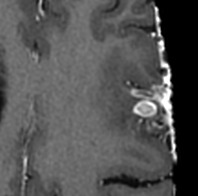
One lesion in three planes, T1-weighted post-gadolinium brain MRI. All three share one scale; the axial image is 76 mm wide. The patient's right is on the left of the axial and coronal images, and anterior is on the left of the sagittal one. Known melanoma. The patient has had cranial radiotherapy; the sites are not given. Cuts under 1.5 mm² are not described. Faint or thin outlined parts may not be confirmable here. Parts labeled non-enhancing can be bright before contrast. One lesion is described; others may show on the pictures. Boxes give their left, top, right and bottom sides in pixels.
Axial: 20 × 16 mm, box left=130, top=85, right=170, bottom=133.
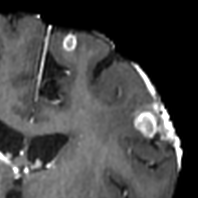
Coronal: 18 × 14 mm, box left=133, top=102, right=172, bottom=141.
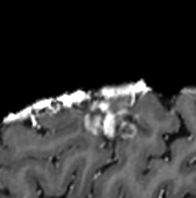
Sagittal: 21 mm long and up to 7 mm thick, box left=85, top=102, right=137, bottom=139.
Findings: There is enhancing tissue at the cavity margin in the left frontal lobe. It extends over 20 mm in the axial plane and 15 mm in height; volume 1.4 mL.